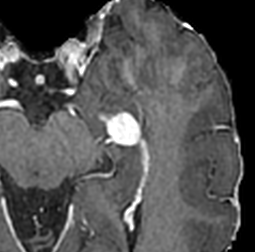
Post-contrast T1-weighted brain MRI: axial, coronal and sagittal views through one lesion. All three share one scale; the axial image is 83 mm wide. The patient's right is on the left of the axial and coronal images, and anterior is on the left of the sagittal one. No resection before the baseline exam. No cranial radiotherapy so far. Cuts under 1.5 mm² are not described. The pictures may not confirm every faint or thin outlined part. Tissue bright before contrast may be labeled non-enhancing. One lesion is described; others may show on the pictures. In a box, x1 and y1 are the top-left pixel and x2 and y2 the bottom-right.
Axial: 13 × 11 mm, box x1=105 y1=111 x2=142 y2=146.
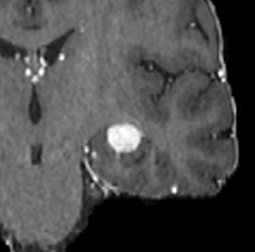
Coronal: 12 × 11 mm, box x1=107 y1=122 x2=142 y2=152.
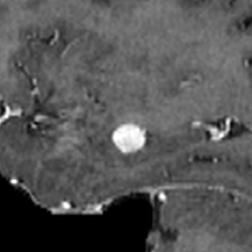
Sagittal: 12 × 11 mm, box x1=111 y1=122 x2=146 y2=154.
- There is a metastasis in the left cerebral hemisphere.
- Overall size: 13 × 11 mm axially, 10 mm craniocaudally; volume 0.70 mL.